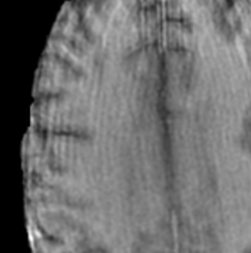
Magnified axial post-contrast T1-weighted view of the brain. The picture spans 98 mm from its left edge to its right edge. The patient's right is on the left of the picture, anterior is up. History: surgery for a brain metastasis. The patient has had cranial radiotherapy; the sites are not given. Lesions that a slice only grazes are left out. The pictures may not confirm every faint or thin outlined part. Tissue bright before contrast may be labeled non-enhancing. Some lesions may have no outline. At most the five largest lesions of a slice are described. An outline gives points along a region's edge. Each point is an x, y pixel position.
There is a surgical cavity in the right frontoparietal region, 17 × 7 mm on this slice. Position: outline 27,150 35,152 39,157 37,169 39,180 30,191 24,193 23,155.